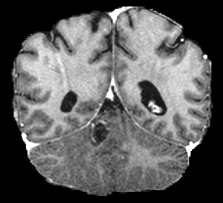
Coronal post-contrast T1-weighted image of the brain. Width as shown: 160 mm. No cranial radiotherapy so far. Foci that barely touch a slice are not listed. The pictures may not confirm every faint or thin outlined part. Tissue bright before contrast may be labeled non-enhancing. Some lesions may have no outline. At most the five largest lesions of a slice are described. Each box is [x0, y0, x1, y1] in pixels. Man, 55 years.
{"cavity": "in the right cerebellar hemisphere, 21 × 15 mm; box [91, 115, 111, 143]"}